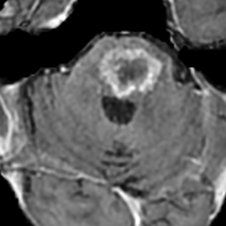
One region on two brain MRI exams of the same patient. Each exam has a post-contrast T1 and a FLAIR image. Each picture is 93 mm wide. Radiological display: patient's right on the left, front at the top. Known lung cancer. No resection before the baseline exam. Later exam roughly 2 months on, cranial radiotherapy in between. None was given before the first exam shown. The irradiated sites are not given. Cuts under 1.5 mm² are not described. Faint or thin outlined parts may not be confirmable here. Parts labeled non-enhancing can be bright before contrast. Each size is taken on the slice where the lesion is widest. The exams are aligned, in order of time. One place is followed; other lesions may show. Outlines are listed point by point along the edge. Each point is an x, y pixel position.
First exam: 27 × 22 mm, 6.4 mL, outline 113,47 141,47 162,61 162,74 152,89 122,100 115,98 99,76 103,54.
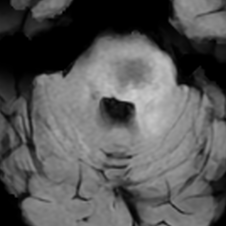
First exam, FLAIR: edema 45 × 40 mm at this level, 13 mL in all.
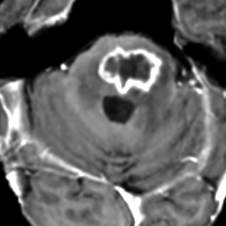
Second exam: 28 × 21 mm, 4.6 mL, outline 116,44 126,50 147,50 162,61 157,84 150,93 130,91 120,95 100,78 98,69 103,53.
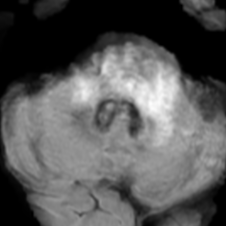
Second exam, FLAIR: edema 36 × 23 mm at this level, 13 mL in all.
A metastasis in the brainstem is followed. On the second exam, it measures 28 mm, previously 27 mm (volume 6.4 to 4.6 mL).